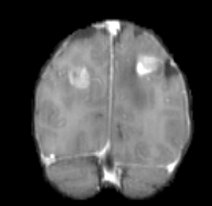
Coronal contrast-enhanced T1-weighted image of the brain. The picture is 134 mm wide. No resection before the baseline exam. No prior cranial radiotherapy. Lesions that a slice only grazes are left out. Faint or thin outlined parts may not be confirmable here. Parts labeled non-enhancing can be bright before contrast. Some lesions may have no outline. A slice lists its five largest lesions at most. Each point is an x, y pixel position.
Two metastases lie at this level. There is a metastasis in the right parieto-occipital region, measuring 18 × 16 mm. A small part of it does not enhance. Location in the picture: (79, 78). There is an enhancing mass in the left parieto-occipital region, measuring 20 × 18 mm. Location in the picture: (146, 64).